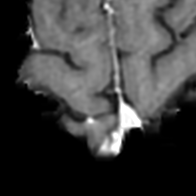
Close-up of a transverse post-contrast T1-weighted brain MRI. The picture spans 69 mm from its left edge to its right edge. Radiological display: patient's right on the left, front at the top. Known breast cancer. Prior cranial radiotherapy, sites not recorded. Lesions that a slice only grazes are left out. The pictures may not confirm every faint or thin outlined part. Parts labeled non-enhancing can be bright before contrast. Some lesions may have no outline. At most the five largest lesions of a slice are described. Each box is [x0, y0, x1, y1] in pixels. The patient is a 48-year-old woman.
Findings: An enhancing nodule in the right frontoparietal region measures 3 mm. Position: box [87, 119, 93, 125].
Impression: Metastasis in the right frontoparietal region.